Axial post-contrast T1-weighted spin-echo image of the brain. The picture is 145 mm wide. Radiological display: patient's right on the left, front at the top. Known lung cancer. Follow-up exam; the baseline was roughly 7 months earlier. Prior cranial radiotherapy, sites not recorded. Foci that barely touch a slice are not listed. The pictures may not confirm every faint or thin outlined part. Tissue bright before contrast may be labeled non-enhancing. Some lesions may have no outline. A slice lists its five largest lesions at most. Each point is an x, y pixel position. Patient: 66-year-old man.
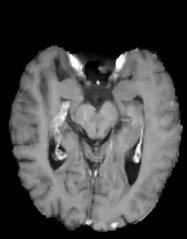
A metastasis, 8 × 5 mm, lies in the left occipital lobe. In the picture: (114, 225).